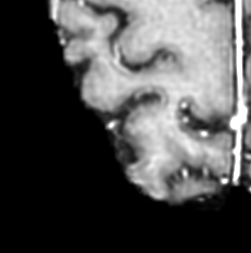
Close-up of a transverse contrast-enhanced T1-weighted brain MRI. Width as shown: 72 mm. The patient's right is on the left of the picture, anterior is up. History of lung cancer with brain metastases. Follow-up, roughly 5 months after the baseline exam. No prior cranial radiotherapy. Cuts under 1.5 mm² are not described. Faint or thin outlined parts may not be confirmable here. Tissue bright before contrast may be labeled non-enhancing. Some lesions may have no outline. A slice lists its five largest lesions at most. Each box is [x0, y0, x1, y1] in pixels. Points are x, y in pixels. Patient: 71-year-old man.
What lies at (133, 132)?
In the right parietal lobe there is an enhancing lesion, 2 mm.
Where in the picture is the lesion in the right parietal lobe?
Box [129, 129, 137, 137].